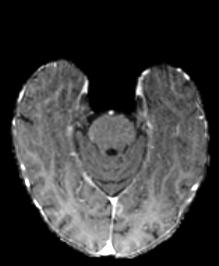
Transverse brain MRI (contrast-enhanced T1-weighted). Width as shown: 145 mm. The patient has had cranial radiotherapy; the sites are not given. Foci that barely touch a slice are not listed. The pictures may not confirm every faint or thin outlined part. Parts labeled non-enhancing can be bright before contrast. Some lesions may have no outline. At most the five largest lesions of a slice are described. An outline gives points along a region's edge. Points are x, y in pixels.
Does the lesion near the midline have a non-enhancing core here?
Yes, a non-enhancing core is outlined in it.
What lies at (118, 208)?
An enhancing lesion, 9 × 8 mm, lies near the midline. Its center does not enhance.